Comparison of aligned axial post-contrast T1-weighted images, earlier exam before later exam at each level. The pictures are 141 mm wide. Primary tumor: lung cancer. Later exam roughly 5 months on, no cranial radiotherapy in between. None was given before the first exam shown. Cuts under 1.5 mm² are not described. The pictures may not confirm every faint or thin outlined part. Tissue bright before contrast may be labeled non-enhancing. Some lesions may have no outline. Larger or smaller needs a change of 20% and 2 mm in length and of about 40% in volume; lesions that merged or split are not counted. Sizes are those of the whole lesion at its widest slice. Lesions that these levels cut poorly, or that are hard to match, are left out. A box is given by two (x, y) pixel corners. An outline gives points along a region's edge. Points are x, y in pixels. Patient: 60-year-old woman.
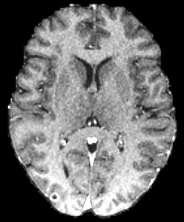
Level 1, earlier: lesion in the right parieto-occipital region, 9 mm.
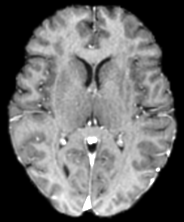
Level 1, later: the lesion in the right parieto-occipital region is smaller: 6 mm, previously 9 mm.
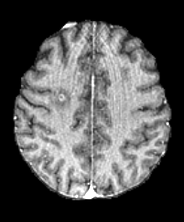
Level 2, earlier: lesion in the right frontal lobe, 7 mm, outline (59, 94) (64, 94) (66, 100) (59, 101) (58, 99).
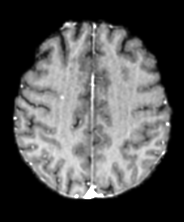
Level 2, later: the lesion in the right frontal lobe decreased from 7 to 4 mm (volume 0.10 to 0.02 mL), box (59, 94)-(64, 99).
{"changes": "two smaller"}